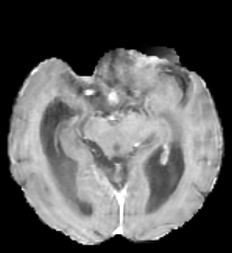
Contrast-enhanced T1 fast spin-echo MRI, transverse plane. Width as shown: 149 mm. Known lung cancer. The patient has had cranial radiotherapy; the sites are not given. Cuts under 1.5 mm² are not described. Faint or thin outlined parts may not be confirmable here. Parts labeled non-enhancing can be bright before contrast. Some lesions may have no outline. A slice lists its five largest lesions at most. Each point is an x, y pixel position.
{"lesion 1": "enhancing metastasis near the midline, 10 × 8 mm; (111, 97)"}